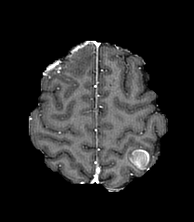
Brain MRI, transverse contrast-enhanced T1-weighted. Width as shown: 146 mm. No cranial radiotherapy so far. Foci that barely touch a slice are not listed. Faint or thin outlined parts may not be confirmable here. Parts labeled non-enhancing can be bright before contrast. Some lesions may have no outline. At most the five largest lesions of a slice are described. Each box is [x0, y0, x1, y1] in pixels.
{"lesion 1": "enhancing metastasis in the left parietal lobe, 17 × 16 mm; box [130, 149, 150, 170]"}